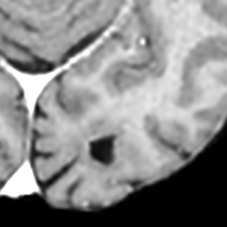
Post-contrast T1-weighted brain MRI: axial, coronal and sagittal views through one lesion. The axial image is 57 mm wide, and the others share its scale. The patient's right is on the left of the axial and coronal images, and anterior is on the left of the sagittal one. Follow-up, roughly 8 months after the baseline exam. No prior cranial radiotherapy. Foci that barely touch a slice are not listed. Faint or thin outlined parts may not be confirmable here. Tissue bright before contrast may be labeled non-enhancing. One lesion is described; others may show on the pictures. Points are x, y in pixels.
Axial: 10 × 9 mm, faint, (101, 147).
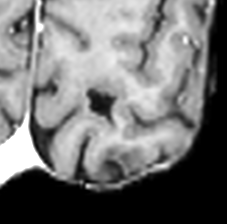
Coronal: 10 × 9 mm, faint, (96, 102).
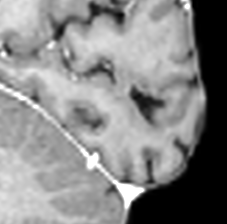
Sagittal: 13 × 7 mm, faint, (150, 107).
The images show a largely non-enhancing lesion in the left occipital lobe. Overall size: 10 × 9 mm axially, 10 mm craniocaudally; volume 0.39 mL. About 59% of the lesion does not enhance.